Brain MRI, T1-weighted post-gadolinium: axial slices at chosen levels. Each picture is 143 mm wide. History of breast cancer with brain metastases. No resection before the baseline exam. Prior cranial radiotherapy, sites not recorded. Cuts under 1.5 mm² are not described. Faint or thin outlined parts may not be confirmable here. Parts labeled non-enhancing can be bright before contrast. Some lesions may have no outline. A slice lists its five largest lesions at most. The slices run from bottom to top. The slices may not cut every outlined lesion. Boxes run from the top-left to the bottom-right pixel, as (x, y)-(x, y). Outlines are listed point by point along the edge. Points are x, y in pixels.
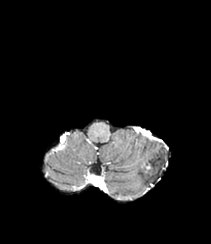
Slice 1: Enhancing metastasis in the left cerebellar hemisphere, 8 × 7 mm, (148, 167).
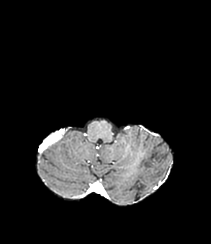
Slice 2: Enhancing tissue at the cavity margin in the left cerebellar hemisphere, 2 mm, (153, 162); surgical cavity in the left cerebellar hemisphere, 5 × 5 mm; (147, 164).
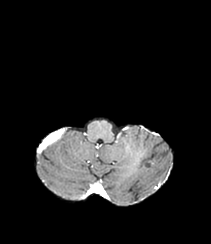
Slice 3: Enhancing tissue at the cavity margin in the left cerebellar hemisphere, 5 mm, (151, 162); surgical cavity in the left cerebellar hemisphere, 5 mm; (147, 165).
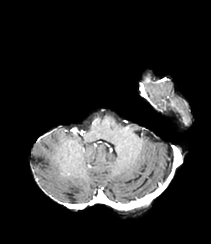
Slice 4: Faint lesion in the right cerebellar hemisphere, 5 × 4 mm, (61, 173).
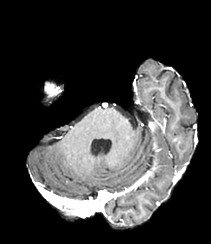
Slice 5: Enhancing lesion in the left temporal lobe, 4 mm, (156, 80).
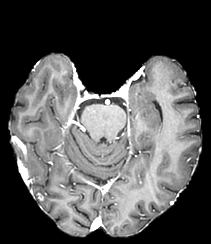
Slice 6: Enhancing metastasis near the tentorium on the right, 7 × 5 mm, (41, 198).
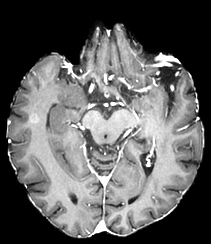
Slice 7: Lesion in the right temporal lobe, 8 × 7 mm, (34, 118).
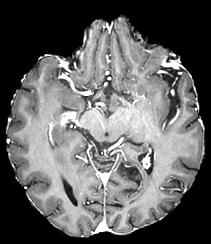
Slice 8: Metastasis in the left occipital lobe, 2 mm, (128, 214).
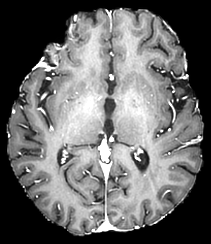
Slice 9: Lesion in the right deep gray matter, 3 mm, (81, 140).
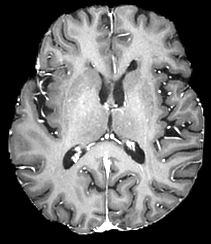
Slice 10: No lesion marked on this slice.
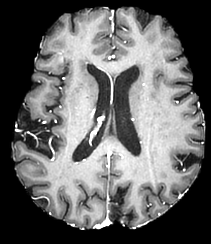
Slice 11: Enhancing metastasis in the left parieto-occipital region, 3 mm, (122, 221).
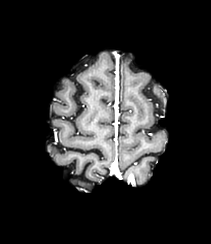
Slice 12: No lesion marked on this slice.
{"metastases": "8, total 0.40 mL", "largest by volume": "7 × 5 mm near the tentorium on the right", "cavity": "in the left cerebellar hemisphere, 5 mm, with 0.02 mL of enhancing tissue at its margin"}